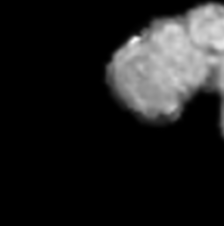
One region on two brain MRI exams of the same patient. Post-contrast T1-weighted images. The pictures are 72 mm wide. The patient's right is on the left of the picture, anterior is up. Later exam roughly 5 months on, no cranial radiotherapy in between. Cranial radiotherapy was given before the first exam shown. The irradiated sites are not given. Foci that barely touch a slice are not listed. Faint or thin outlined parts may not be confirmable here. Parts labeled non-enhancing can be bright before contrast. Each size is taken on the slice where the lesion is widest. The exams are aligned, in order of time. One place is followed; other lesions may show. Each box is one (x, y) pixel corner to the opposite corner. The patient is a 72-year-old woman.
First exam: no lesion outlined at this place.
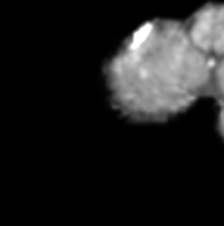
Second exam: 4 mm, 0.02 mL, box (140, 69) to (149, 78).
A metastasis in the right cerebellar hemisphere is followed. On the second exam, it is visible now (4 mm) and was not on the earlier exam.